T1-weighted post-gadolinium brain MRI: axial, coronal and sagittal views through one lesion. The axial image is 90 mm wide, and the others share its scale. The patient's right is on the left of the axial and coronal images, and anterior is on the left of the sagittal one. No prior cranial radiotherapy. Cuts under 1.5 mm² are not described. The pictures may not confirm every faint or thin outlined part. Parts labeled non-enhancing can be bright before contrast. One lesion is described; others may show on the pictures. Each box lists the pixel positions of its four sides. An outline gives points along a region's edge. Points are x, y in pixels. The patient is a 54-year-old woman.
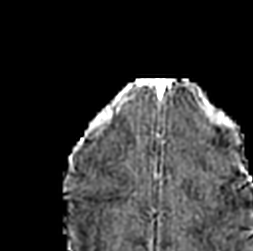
Axial: 46 mm from end to end in two parts, parts at box left=63, top=173, right=69, bottom=192 and outline (128, 83) (132, 84) (128, 90) (128, 95) (112, 111) (112, 121) (89, 133) (80, 150) (73, 157) (73, 170) (69, 171) (68, 157) (88, 128) (89, 123).
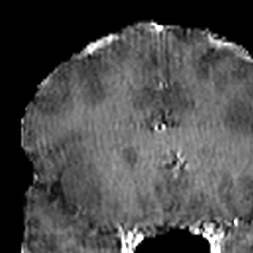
Coronal: 13 mm long and up to 3 mm thick, outline (109, 35) (113, 35) (111, 43) (104, 45) (98, 51) (94, 51) (87, 57) (83, 57) (81, 51) (87, 45).
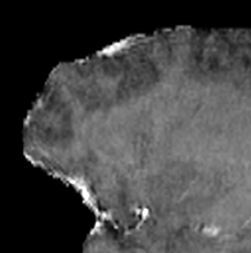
Sagittal: 18 mm long and up to 4 mm thick, outline (134, 35) (142, 36) (132, 39) (127, 45) (127, 49) (116, 51) (113, 53) (106, 53) (103, 57) (96, 56) (98, 51) (105, 48) (107, 45) (117, 43) (121, 39) (124, 39) (126, 37) (132, 37).
Findings: There is a sheet-like enhancing lesion over the right frontal region. It extends over 46 mm in the axial plane and 8 mm in height; volume 0.53 mL.